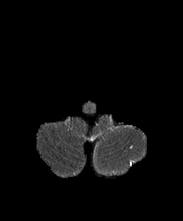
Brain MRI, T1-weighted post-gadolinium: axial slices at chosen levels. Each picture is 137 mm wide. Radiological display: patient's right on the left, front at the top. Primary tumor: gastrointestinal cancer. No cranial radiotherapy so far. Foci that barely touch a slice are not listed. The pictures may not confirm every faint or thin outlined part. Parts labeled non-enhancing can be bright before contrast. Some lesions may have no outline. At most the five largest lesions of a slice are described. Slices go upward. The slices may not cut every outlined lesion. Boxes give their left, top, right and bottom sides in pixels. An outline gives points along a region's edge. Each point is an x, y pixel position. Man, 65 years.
Slice 1: Enhancing nodule in the left cerebellar hemisphere, 4 mm, box left=129, top=145, right=133, bottom=150.
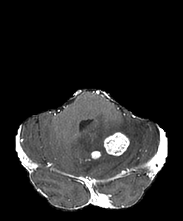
Slice 2: Metastasis in the cerebellum near the midline, 9 × 8 mm, outline (92, 151) (100, 151) (102, 156) (99, 159) (93, 160) (91, 158) (91, 152); enhancing metastasis in the left cerebellar hemisphere, 21 × 18 mm, outline (116, 132) (124, 133) (130, 139) (127, 151) (121, 156) (109, 155) (103, 147) (105, 138).
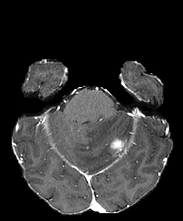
Slice 3: Lesion in the cerebellum near the midline, 3 mm, box left=86, top=147, right=90, bottom=150; enhancing lesion in the left cerebellar hemisphere, 10 × 9 mm, outline (116, 138) (124, 143) (120, 150) (113, 150) (111, 148) (112, 141).
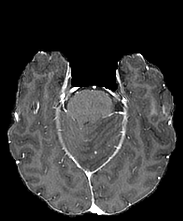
Slice 4: Enhancing metastasis in the cerebellum near the midline, 3 mm, box left=94, top=151, right=97, bottom=154.
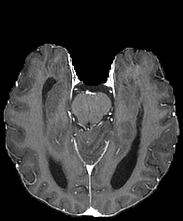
Slice 5: No metastasis is outlined at this level.
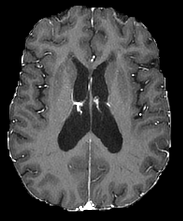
Slice 6: No lesion marked on this slice.
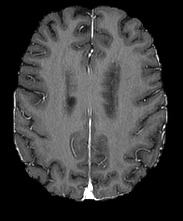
Slice 7: No lesion marked on this slice.
- Number of metastases: five; total tumor volume 3.5 mL.
- The largest by volume, 21 × 18 mm, is in the left cerebellar hemisphere.